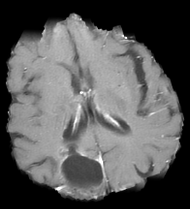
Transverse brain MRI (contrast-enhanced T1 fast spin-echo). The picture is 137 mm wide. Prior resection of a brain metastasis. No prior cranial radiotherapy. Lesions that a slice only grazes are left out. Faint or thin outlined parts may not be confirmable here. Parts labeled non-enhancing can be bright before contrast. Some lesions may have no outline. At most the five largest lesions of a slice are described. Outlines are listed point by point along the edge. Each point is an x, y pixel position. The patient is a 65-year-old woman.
- There is a surgical cavity in the right parieto-occipital region, 40 × 30 mm on this slice. Position: outline (68, 144) (78, 144) (84, 157) (91, 157) (104, 167) (104, 184) (94, 193) (86, 196) (70, 193) (62, 175).
- In the right parieto-occipital region there is enhancement along the surgical cavity, 20 × 6 mm in two parts. Its enhancement is faint at this level. Position: parts at outline (64, 159) (66, 160) (62, 165) (62, 169) (60, 169) and outline (82, 155) (85, 155) (85, 157) (82, 157).